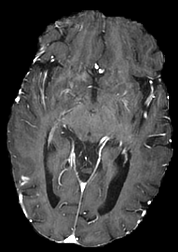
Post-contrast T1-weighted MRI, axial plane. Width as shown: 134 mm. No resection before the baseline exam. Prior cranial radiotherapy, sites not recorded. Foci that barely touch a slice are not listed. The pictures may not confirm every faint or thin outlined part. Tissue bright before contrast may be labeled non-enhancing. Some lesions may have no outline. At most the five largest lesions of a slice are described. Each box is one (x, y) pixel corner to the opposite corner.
{"lesion 1": "enhancing nodule in the right temporo-occipital region, 10 × 7 mm; box (20, 175) to (30, 187)"}